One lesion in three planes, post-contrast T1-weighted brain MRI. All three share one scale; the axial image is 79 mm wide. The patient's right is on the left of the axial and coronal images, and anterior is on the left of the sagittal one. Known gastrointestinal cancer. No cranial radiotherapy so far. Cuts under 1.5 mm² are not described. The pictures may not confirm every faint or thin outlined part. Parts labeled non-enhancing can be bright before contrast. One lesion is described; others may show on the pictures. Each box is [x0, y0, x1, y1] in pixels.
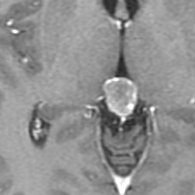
Axial: 18 × 15 mm, box [102, 77, 138, 117].
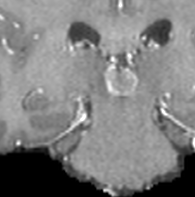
Coronal: 15 × 13 mm, box [104, 67, 139, 96].
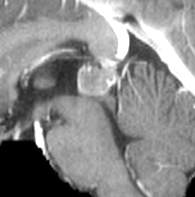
Sagittal: 18 × 14 mm, box [77, 62, 117, 96].
Findings: There is an enhancing lesion near the midline. Overall size: 18 × 15 mm axially, 14 mm craniocaudally; volume 1.6 mL.